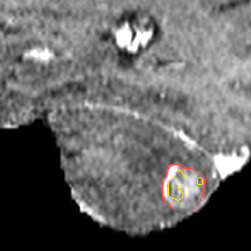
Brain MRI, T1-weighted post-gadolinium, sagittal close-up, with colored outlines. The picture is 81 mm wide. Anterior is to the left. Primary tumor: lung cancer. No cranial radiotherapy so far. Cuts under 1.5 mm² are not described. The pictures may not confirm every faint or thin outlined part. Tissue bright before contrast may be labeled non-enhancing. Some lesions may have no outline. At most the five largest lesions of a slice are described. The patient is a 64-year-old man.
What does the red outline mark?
There is an enhancing metastasis in the right cerebellar hemisphere, measuring 16 × 15 mm. It has a non-enhancing center.
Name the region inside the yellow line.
The non-enhancing core, 9 × 5 mm.